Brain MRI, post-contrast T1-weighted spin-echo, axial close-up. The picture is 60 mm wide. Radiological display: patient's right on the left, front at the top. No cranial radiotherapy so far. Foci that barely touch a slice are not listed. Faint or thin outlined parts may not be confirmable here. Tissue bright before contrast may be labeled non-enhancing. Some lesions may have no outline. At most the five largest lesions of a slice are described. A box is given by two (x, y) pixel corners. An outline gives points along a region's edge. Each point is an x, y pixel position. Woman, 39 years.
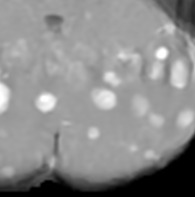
A metastasis in the right cerebellar hemisphere measures 11 × 4 mm in the part shown. Position: outline (0, 79) (13, 85) (13, 104) (0, 114). An enhancing metastasis in the cerebellum near the midline measures 8 × 7 mm. Location in the picture: outline (49, 85) (59, 94) (59, 104) (54, 109) (41, 109) (35, 98). An enhancing mass, 12 × 7 mm in two parts, lies in the left cerebellar hemisphere. Location in the picture: parts at outline (105, 84) (116, 87) (118, 98) (113, 105) (97, 105) (92, 97) and outline (106, 70) (113, 70) (118, 73) (121, 76) (120, 80) (115, 82) (105, 77). A lesion in the left posterior fossa measures 3 mm. It barely stands out from the surrounding brain here. In the picture: box (153, 112)-(162, 121). In the left cerebellar hemisphere there is an enhancing metastasis, 5 × 4 mm. Location in the picture: outline (158, 45) (165, 45) (168, 49) (165, 59) (155, 58) (155, 48).